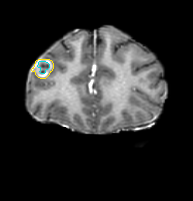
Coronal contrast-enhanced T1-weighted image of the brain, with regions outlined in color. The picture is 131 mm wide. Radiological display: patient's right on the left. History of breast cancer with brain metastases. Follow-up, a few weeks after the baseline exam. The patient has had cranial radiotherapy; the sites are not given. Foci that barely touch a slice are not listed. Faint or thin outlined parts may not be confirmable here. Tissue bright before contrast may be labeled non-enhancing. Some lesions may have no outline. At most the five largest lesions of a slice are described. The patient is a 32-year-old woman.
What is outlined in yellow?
A metastasis, 15 × 13 mm, lies in the right frontal lobe. A non-enhancing core lies within it.
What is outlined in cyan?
The non-enhancing core, 8 × 8 mm.